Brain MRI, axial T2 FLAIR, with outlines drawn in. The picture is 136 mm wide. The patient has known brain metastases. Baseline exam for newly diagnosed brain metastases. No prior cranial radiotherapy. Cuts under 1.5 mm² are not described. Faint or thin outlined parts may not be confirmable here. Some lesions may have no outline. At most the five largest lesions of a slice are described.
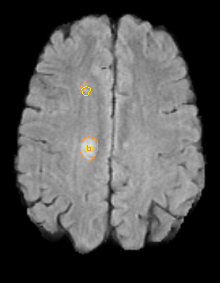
Yellow: tumor; orange: FLAIR-bright signal (edema).
{"lesions on this slice": 2, "lesion 1": "lesion in the right frontal lobe, 6 × 5 mm, edema 6 × 3 mm beside it", "lesion 2": "metastasis in the right frontoparietal region, 4 mm, edema 15 × 11 mm"}